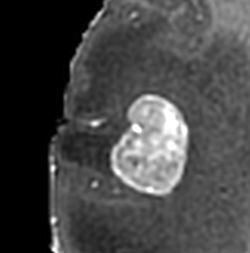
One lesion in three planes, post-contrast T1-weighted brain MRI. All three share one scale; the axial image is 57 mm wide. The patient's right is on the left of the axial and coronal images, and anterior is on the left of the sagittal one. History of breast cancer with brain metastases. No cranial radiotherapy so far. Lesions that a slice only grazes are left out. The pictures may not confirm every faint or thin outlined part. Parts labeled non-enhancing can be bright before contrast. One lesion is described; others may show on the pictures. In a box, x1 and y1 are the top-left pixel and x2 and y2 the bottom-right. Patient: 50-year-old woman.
Axial: 24 × 19 mm, box x1=113 y1=94 x2=190 y2=197.
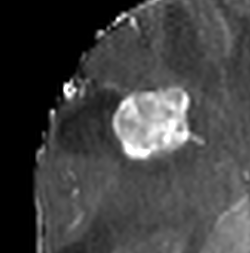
Coronal: 21 × 18 mm, box x1=113 y1=82 x2=190 y2=163.
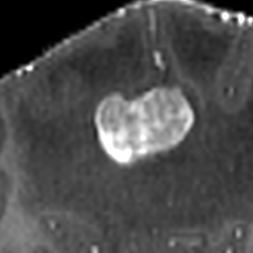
Sagittal: 24 × 18 mm, box x1=94 y1=88 x2=197 y2=169.
- The images show a metastasis in the right frontal lobe.
- Overall size: 24 × 19 mm axially, 20 mm craniocaudally; volume 3.8 mL.